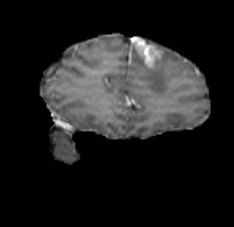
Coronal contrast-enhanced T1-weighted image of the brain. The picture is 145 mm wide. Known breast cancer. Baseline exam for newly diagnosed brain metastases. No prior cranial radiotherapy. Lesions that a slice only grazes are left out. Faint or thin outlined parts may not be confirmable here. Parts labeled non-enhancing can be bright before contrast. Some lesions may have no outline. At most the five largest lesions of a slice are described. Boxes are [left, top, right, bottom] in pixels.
- An enhancing lesion, 32 × 15 mm in two parts, lies in the left frontal lobe. Position: parts at box [132, 38, 163, 69] and box [167, 73, 170, 75].